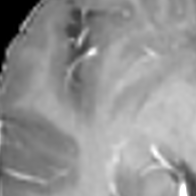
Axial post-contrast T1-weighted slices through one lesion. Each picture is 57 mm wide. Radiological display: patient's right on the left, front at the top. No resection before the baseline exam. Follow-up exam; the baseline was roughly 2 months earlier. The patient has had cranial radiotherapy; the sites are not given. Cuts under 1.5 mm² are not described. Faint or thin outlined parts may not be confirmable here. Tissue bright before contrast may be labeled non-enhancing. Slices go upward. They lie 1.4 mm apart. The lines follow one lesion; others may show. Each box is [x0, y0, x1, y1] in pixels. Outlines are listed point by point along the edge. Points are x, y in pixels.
Slice 1: the lesion has no outline here.
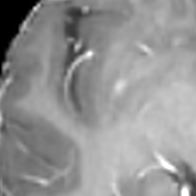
Slice 2: 5 × 4 mm, faint, outline 115,78 129,81 121,95 112,94.
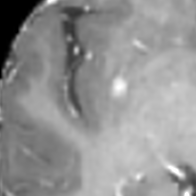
Slice 3: 6 × 6 mm, outline 116,77 128,81 128,91 122,96 113,95 113,80.
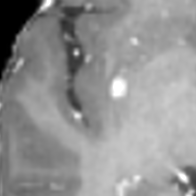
Slice 4: 7 × 6 mm, outline 116,77 128,81 128,94 119,101 108,95 108,83.
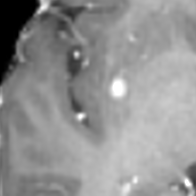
Slice 5: 7 × 6 mm, outline 114,79 122,79 128,84 128,94 119,101 108,95 108,83.
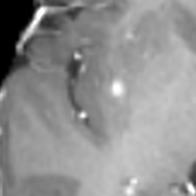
Slice 6: 6 × 5 mm, outline 114,79 121,80 127,87 126,94 114,96 108,93 108,87 112,85.
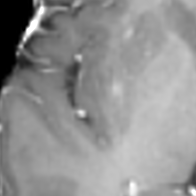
Slice 7: 4 mm, faint, box [113, 81, 123, 94].
Findings: The images show an enhancing metastasis in the right deep gray matter. It measures 7 × 6 mm in the axial plane and 8 mm in total height, with a volume of 0.13 mL.